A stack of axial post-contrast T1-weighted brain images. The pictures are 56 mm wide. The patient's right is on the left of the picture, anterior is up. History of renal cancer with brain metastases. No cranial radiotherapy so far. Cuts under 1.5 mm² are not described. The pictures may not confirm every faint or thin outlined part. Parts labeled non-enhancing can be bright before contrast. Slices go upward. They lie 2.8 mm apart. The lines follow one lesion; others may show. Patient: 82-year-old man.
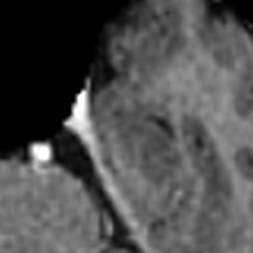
Slice 1: the lesion has no outline here.
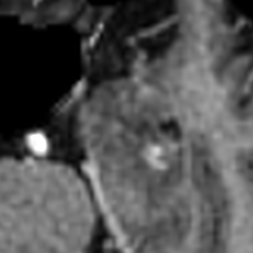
Slice 2: 4 mm.
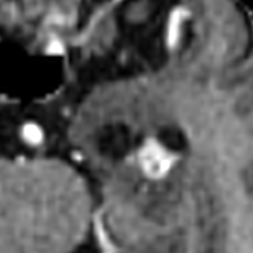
Slice 3: 10 × 9 mm.
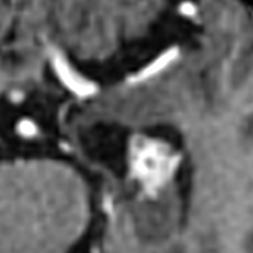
Slice 4: 14 × 13 mm.
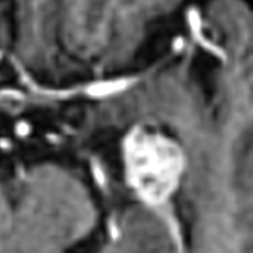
Slice 5: 20 × 15 mm.
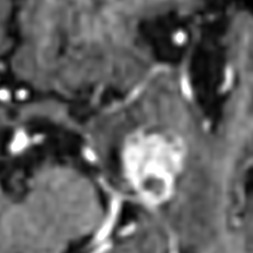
Slice 6: 19 × 15 mm.
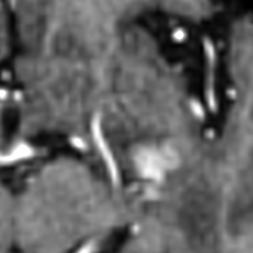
Slice 7: 11 × 8 mm.
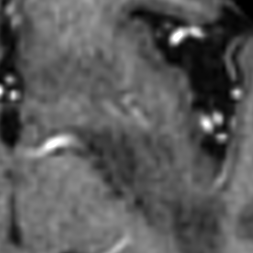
Slice 8: the lesion has no outline here.
Findings: The images show an enhancing metastasis in the left cerebral hemisphere. Overall size: 20 × 15 mm axially, 16 mm craniocaudally; volume 1.8 mL.